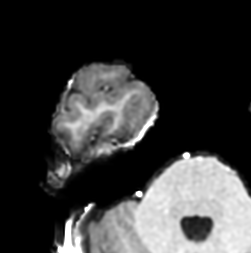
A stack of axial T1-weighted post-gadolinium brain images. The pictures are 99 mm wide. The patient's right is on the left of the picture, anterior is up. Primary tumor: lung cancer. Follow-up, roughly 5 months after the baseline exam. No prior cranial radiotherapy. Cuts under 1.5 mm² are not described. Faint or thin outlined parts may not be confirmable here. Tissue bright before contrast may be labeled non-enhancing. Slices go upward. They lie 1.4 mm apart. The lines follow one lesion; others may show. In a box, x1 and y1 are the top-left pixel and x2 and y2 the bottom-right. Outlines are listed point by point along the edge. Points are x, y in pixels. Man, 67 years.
Slice 1: the lesion has no outline here.
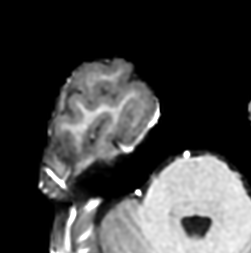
Slice 2: 3 mm, box x1=53 y1=154 x2=57 y2=161.
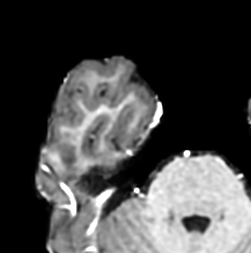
Slice 3: 8 × 5 mm, outline 44,149 60,152 60,164 51,161.
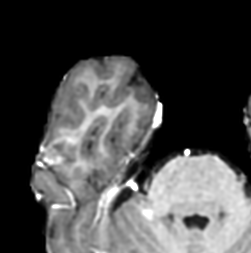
Slice 4: 16 × 11 mm, with a non-enhancing core, outline 64,134 75,137 78,143 66,145 67,161 54,167 47,166 42,161 44,155 39,152 39,146 44,147.
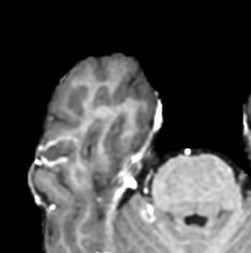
Slice 5: 18 × 12 mm, with a non-enhancing core, outline 62,134 69,134 78,139 74,146 74,152 69,156 69,161 65,165 53,168 39,165 42,155 39,146 55,140.
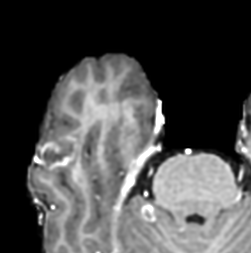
Slice 6: 18 × 13 mm, with a non-enhancing core, outline 65,135 75,137 78,145 73,154 74,160 68,166 58,167 55,170 48,170 39,165 39,146 47,142 57,142 61,136.
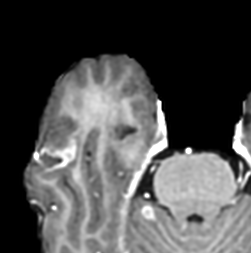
Slice 7: 17 × 12 mm, with a non-enhancing core, outline 69,140 75,140 78,146 74,161 60,170 45,172 39,165 40,150 43,147 61,149.
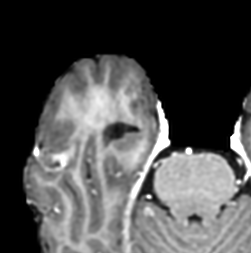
Slice 8: 16 × 11 mm, with a non-enhancing core, outline 71,143 76,146 74,158 64,170 46,172 42,169 39,158 44,149 45,153 61,152.
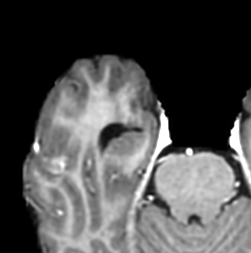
Slice 9: 10 × 8 mm in two parts, parts at outline 43,158 47,158 48,160 47,161 43,161 42,160 and outline 53,158 65,158 66,160 66,168 61,174 52,174 49,169 49,162.
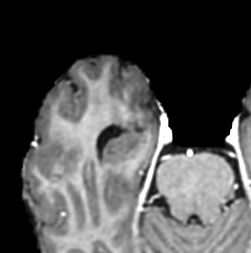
Slice 10: 4 mm, faint, box x1=53 y1=165 x2=62 y2=174.
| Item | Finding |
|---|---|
| Lesion | enhancing lesion in the right temporal lobe |
| Size | 18 × 13 mm axial, 12 mm high, 0.95 mL |
| Non-enhancing core | 27% |